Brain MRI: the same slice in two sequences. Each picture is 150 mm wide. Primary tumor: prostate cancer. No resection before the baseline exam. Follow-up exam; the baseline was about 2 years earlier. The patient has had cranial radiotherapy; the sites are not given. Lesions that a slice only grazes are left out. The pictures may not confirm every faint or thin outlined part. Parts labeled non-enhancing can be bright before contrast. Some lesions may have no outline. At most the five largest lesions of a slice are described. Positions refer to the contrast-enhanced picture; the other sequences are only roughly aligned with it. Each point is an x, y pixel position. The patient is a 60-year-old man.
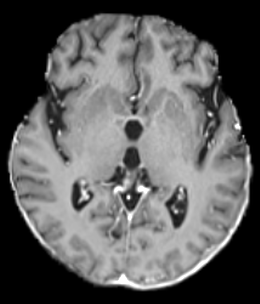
Contrast-enhanced T1-weighted image.
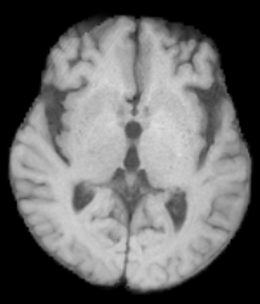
Pre-contrast T1-weighted image.
Two metastases lie at this level. Over the right cerebral hemisphere there is a sheet-like enhancing lesion, 107 mm from end to end in two parts. Location in the picture: parts at (45, 243) and (96, 280). There is a plaque-like enhancing deposit over the left cerebral hemisphere, measuring 104 mm long and up to 6 mm thick. Position: (209, 254).